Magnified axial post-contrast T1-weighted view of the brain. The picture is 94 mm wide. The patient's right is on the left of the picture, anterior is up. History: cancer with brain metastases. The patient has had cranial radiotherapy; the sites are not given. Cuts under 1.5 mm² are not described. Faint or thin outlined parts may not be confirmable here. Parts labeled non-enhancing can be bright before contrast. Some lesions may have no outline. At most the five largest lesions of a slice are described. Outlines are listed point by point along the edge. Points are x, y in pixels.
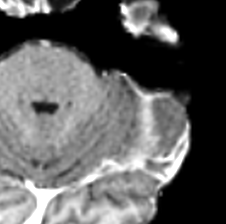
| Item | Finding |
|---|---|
| Lesion 1 | enhancing lesion near the tentorium on the left, 33 × 17 mm in three parts; parts at outline 106,159 114,159 116,160 116,163 117,164 119,165 125,166 109,166 108,165 105,165 104,164 104,160 and outline 133,153 143,153 146,155 144,159 146,164 140,170 129,169 129,160 and outline 143,99 151,99 153,103 155,145 146,151 137,144 137,107 |